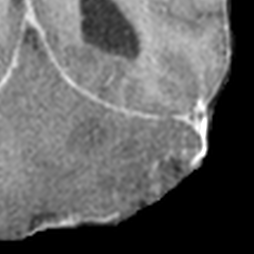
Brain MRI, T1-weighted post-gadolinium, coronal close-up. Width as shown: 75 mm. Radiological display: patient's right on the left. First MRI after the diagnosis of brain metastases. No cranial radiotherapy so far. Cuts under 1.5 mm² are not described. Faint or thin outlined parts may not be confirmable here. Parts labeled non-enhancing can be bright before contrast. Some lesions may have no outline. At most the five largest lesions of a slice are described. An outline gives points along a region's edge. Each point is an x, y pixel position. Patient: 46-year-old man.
{"cavity": "in the left cerebellar hemisphere, 20 × 14 mm; outline (163, 127) (174, 127) (191, 138) (189, 159) (174, 182) (162, 191) (149, 191) (148, 162) (141, 152) (158, 145) (158, 132)"}